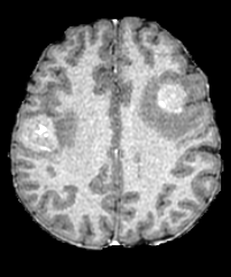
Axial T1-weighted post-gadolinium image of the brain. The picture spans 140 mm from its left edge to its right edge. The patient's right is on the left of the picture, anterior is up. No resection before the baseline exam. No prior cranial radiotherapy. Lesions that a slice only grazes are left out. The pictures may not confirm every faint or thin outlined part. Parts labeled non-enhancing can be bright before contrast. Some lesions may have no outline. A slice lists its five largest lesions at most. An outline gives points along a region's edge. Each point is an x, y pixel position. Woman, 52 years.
{"lesions on this slice": 2, "lesion 1": "metastasis in the right frontoparietal region, 26 × 24 mm; outline (40, 113) (55, 121) (59, 146) (52, 153) (30, 151) (18, 138) (21, 122)", "lesion 2": "enhancing metastasis in the left frontal lobe, 21 × 20 mm; outline (165, 84) (181, 84) (187, 91) (187, 102) (182, 114) (169, 115) (159, 109) (156, 94)"}